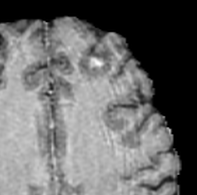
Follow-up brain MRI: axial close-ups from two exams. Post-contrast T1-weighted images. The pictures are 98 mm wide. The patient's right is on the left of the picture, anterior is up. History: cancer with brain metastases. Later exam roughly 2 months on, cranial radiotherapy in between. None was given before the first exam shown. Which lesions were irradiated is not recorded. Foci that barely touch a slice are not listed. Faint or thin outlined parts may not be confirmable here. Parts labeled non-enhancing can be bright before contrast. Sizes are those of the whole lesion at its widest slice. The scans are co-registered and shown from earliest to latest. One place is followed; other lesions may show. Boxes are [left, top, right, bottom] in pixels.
First exam: 8 × 7 mm, 0.17 mL, box [88, 57, 104, 69].
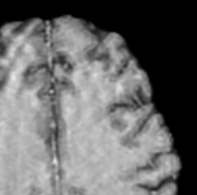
Second exam: no lesion outlined at this place.
Findings: A metastasis in the left frontal lobe is followed. On the second exam, it is no longer outlined (previously 8 mm).
Impression: Lesion in the left frontal lobe: no longer outlined.